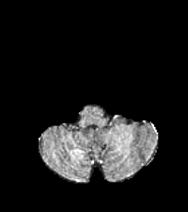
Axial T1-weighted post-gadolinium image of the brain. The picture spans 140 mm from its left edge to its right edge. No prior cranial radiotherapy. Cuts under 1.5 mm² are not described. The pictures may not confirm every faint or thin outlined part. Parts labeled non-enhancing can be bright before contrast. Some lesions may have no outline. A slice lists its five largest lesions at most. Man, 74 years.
- An enhancing lesion in the right cerebellar hemisphere measures 12 × 10 mm.